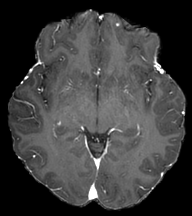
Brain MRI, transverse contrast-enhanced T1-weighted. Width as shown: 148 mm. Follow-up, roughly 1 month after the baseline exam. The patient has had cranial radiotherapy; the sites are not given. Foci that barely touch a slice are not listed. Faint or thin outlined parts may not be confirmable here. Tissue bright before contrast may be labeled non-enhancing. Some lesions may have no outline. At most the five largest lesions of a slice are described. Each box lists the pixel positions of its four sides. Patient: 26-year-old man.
- An enhancing metastasis, 4 mm, lies in the left frontal lobe. In the picture: box left=115, top=23, right=120, bottom=26.